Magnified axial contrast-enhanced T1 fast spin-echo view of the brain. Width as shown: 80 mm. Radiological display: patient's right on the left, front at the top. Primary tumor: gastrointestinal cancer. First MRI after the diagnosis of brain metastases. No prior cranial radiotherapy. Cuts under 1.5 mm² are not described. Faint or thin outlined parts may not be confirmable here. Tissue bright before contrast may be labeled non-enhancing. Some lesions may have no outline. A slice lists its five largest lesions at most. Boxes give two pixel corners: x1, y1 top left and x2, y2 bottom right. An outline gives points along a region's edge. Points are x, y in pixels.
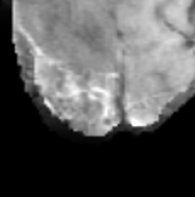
A resection cavity of 17 × 9 mm lies in the right frontoparietal region. Position: box x1=66 y1=75 x2=106 y2=97. In the right frontoparietal region there is enhancing tissue at the cavity margin, 17 mm long and up to 5 mm thick. It is faint on this slice. Location in the picture: outline 64,63 71,63 83,78 90,80 96,78 100,83 97,85 89,84 84,87 78,85 75,75 67,78 63,74 63,68 66,66.